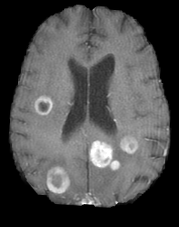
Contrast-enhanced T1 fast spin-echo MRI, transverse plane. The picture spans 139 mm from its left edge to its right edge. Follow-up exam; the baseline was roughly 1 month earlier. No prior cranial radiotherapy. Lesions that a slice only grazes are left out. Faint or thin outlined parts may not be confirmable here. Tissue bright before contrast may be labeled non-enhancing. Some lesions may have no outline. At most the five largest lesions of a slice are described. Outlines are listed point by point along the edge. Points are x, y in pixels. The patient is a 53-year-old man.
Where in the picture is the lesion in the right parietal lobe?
Outline 55,170 63,171 65,175 67,184 63,191 56,191 51,187 50,177.
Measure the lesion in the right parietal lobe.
About 17 × 13 mm.
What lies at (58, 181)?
There is an enhancing mass in the right parietal lobe, measuring 17 × 13 mm.